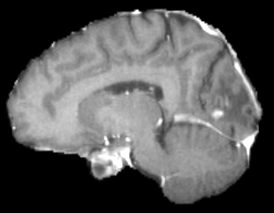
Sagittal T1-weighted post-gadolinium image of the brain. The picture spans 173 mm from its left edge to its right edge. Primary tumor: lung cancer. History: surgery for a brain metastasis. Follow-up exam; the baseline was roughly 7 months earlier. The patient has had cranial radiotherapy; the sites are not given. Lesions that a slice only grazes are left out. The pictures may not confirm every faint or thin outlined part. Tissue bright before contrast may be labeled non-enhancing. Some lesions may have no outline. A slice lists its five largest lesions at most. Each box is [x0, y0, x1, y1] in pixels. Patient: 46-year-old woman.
In the right occipital lobe there is enhancing tissue at the cavity margin, 9 × 6 mm. Location in the picture: box [211, 108, 224, 118].